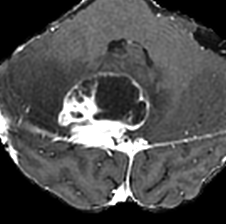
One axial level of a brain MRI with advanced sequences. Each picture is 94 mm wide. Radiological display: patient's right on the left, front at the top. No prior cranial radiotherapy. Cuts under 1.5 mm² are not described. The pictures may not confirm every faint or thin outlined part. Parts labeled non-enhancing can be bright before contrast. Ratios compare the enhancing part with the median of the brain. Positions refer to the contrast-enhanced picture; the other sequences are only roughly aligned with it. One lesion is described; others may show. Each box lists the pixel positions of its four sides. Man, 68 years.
Post-contrast T1-weighted image.
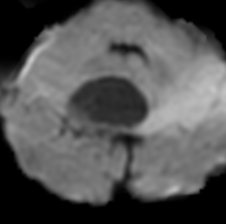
Diffusion-weighted image.
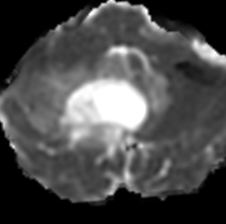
ADC map.
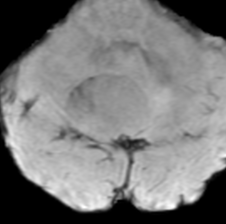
Susceptibility-weighted image.
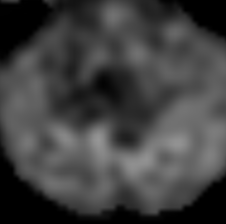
Arterial spin labeling perfusion image.
- A ring-enhancing lesion in the medial cerebellum, mostly on the right measures 40 × 32 mm. It is partly non-enhancing. In the picture: box left=57, top=72, right=151, bottom=149.
- The ADC of the enhancing part is about 2.1 times that of brain.
- The ASL signal of the enhancing part is about 0.6 times that of brain.